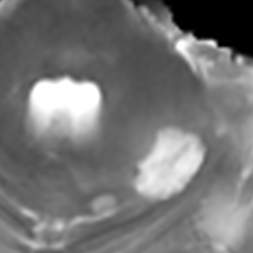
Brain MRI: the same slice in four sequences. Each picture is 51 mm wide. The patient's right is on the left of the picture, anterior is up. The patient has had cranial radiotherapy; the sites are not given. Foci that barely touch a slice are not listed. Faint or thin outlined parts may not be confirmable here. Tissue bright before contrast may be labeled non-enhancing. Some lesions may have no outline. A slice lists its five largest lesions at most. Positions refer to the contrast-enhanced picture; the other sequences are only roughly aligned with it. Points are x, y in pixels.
T2-weighted image.
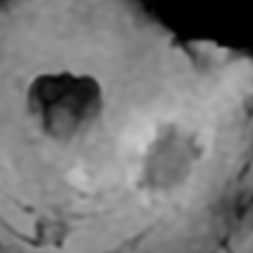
FLAIR image.
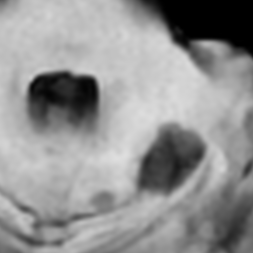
Unenhanced T1-weighted image.
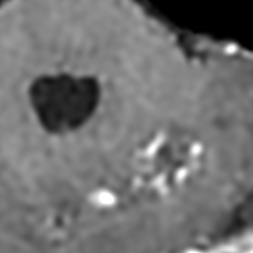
Contrast-enhanced T1-weighted image.
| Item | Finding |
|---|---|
| Cavity | in the left cerebellar hemisphere, 14 × 8 mm, edema 34 × 22 mm; (174, 153) |
| Lesion 1 | enhancement along the surgical cavity in the left medial cerebellum, 7 × 5 mm, within the edema around the cavity; (101, 199) |
| Lesion 2 | enhancing tissue at the cavity margin in the left posterior fossa, 17 mm long and up to 4 mm thick, within the edema around the cavity; (145, 156) |